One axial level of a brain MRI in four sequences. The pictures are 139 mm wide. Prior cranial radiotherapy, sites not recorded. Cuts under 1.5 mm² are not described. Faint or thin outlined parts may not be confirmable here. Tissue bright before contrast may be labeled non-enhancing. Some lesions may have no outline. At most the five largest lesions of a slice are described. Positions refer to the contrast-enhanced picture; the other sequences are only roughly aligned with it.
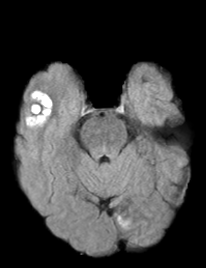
T2 FLAIR image.
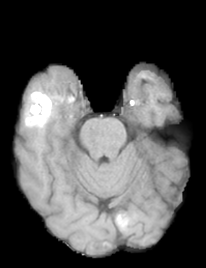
Unenhanced T1-weighted image.
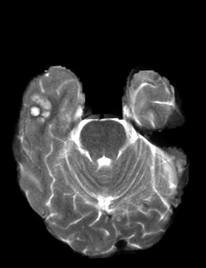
T2-weighted image.
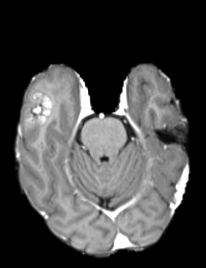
Post-contrast T1-weighted image.
- Two lesions are outlined on this slice.
- In the right temporal lobe there is a lesion, 27 × 20 mm. It has a part labeled non-enhancing.
- A metastatic lesion, 13 × 11 mm, lies near the tentorium on the left. It has a part labeled non-enhancing. No surrounding edema is seen on this slice.